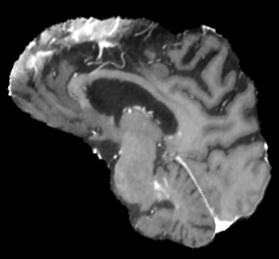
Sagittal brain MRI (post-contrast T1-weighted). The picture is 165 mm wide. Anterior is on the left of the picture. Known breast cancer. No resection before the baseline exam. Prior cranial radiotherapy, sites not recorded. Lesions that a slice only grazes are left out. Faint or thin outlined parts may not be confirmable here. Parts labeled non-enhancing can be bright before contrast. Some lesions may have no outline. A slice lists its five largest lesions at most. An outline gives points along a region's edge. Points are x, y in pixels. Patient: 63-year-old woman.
- In the left posterior fossa there is a metastasis, 13 × 10 mm in three parts. Position: parts at outline (154, 180) (163, 187) (165, 192) (154, 189) (153, 187) (153, 181) and outline (159, 193) (161, 193) (161, 198) (158, 197) and outline (164, 179) (167, 180) (168, 187) (165, 186).